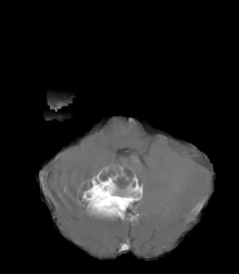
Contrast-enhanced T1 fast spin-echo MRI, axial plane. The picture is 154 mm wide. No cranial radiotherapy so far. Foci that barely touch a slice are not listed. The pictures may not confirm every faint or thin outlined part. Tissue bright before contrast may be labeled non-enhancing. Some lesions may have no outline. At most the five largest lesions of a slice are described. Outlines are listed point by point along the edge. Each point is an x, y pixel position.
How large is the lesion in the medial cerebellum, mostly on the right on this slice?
About 44 × 37 mm.
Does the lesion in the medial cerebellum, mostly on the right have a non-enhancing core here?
Yes, a non-enhancing core is outlined in it.
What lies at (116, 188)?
A metastasis in the medial cerebellum, mostly on the right measures 44 × 37 mm. It is partly non-enhancing.